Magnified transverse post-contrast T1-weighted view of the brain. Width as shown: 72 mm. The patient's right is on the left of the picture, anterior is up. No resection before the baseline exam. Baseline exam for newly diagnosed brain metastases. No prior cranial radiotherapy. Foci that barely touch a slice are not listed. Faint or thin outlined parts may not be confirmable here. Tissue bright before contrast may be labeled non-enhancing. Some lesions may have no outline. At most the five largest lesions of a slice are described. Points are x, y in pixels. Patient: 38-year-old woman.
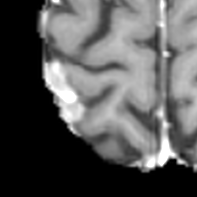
- A thin, surface-based enhancing metastasis over the right frontoparietal region measures 25 mm long and up to 8 mm thick. Position: (69, 111).